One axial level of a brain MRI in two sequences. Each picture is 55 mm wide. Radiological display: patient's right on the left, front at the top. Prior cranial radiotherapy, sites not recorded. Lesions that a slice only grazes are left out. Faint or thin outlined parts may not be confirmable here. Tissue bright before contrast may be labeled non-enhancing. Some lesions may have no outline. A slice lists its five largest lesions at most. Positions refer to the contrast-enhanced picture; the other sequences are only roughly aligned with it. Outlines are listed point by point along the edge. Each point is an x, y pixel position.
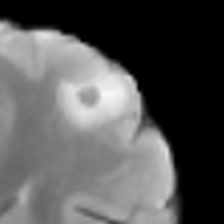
T2 FLAIR image.
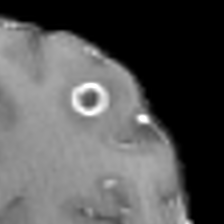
T1-weighted post-gadolinium image.
An enhancing metastasis, 11 × 10 mm, lies in the left frontal lobe. A non-enhancing core lies within it. Bright T2/FLAIR signal (edema or treatment change) of 18 × 15 mm surrounds it. Position: outline 82,84 100,84 109,93 108,112 100,115 76,115 73,112 72,90.